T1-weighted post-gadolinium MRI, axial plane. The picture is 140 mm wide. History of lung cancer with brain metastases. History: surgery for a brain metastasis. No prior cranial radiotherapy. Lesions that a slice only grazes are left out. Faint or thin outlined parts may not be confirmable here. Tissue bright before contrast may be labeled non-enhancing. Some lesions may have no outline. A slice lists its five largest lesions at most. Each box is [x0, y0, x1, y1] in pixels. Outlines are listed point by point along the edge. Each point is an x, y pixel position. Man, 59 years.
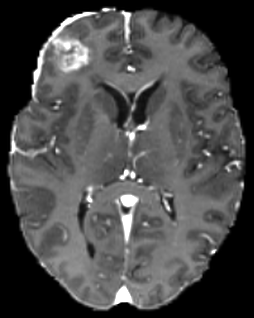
A resection cavity of 18 × 16 mm lies in the right frontal lobe. Position: box [55, 39, 85, 70]. Enhancement along the surgical cavity in the right frontal lobe measures 24 × 20 mm in two parts. Location in the picture: parts at outline 65,34 71,35 74,38 79,39 80,42 76,42 75,39 65,39 63,42 61,42 59,44 58,46 58,55 54,58 54,56 52,54 52,48 53,48 52,47 52,42 54,40 54,38 58,38 60,35 64,35 and outline 84,44 86,47 89,47 91,50 90,53 90,57 91,58 90,63 87,65 86,67 82,67 79,70 75,70 75,69 73,72 70,72 69,73 61,72 58,68 58,66 55,63 55,59 58,60 59,65 62,68 65,69 73,69 75,68 80,62 82,56 85,53 85,48 82,46.